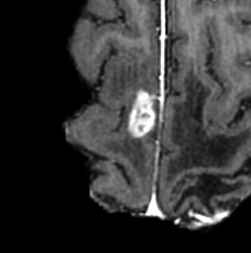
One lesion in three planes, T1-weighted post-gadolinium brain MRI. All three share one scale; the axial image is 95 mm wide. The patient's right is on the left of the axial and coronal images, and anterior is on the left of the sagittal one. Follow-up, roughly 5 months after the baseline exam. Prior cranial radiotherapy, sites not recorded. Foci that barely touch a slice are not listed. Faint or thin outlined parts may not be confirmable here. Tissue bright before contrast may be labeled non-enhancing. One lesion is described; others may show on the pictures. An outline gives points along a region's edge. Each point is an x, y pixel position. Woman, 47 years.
Axial: 20 × 11 mm, outline 138,87 147,90 156,101 156,127 142,140 135,140 125,129.
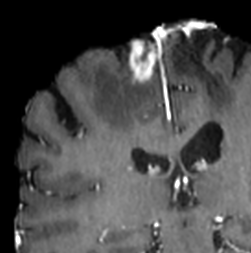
Coronal: 18 × 12 mm, outline 140,37 158,51 156,73 143,85 131,78 128,66 130,43.
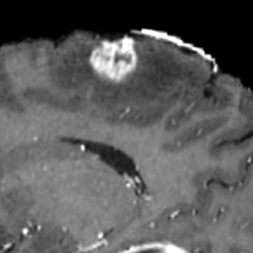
Sagittal: 20 × 18 mm, outline 118,38 134,39 140,63 127,80 115,84 96,76 88,57 103,40 115,42.
There is a metastasis in the right frontal lobe. It measures 20 × 11 mm in the axial plane and 18 mm in total height, with a volume of 1.9 mL. The non-enhancing core makes up 8% of its volume.